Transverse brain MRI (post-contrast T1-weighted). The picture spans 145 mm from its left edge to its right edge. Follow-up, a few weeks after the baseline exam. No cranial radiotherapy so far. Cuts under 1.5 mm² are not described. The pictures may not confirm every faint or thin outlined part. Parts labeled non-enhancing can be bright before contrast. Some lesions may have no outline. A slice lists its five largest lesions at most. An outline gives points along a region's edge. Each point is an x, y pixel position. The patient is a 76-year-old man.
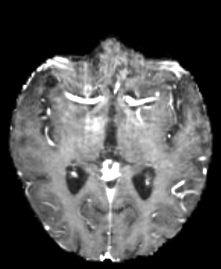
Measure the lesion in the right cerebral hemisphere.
About 9 × 7 mm.
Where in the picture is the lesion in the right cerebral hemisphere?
Outline 86,83 89,83 92,86 93,91 89,95 89,97 83,96 83,86.
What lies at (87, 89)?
An enhancing nodule, 9 × 7 mm, lies in the right cerebral hemisphere.